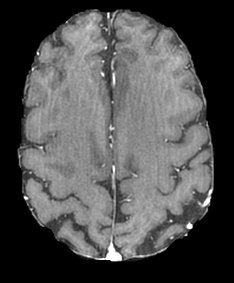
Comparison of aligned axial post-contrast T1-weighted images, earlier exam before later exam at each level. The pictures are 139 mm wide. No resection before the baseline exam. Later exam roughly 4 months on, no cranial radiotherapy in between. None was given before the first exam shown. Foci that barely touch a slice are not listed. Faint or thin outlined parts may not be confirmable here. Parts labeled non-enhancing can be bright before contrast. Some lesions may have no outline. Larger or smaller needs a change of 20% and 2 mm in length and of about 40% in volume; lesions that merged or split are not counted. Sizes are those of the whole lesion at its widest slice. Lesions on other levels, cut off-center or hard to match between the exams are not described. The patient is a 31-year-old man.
Level 1, earlier: no lesion outlined.
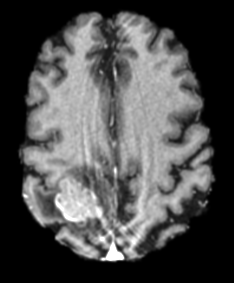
Level 1, later: the lesion in the right frontoparietal region was not there before and measures 34 mm.
{"outlined metastases": "0 earlier, 1 later", "their volume": "0 to 11 mL", "changes": "one new"}